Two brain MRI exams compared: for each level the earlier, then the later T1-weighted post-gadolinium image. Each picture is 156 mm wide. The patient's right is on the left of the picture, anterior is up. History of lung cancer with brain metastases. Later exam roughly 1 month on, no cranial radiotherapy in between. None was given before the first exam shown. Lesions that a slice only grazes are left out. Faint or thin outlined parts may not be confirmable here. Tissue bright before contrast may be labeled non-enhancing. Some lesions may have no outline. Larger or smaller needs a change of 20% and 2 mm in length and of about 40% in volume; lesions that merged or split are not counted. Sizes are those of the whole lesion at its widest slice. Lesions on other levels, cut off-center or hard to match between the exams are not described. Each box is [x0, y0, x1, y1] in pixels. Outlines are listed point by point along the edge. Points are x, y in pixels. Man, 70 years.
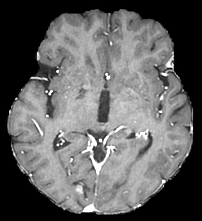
Level 1, earlier: lesion in the right occipital lobe, 9 mm.
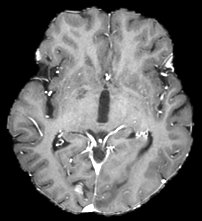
Level 1, later: the lesion in the right occipital lobe measures about the same, 8 mm.
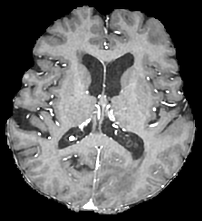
Level 2, earlier: lesion in the right frontal lobe, 5 mm, box [24, 73, 29, 79].
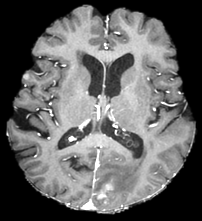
Level 2, later: the lesion in the right frontal lobe measures 6 mm, previously 5 mm (volume 0.05 to 0.07 mL), outline 26,73 30,74 29,81 22,78.
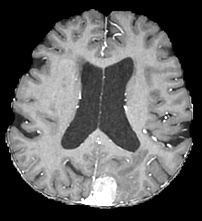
Level 3, earlier: lesion in the left parieto-occipital region, 26 mm.
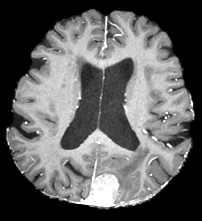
Level 3, later: the lesion in the left parieto-occipital region measures 27 mm, previously 26 mm (volume 7.1 to 9.0 mL).
- Outlined metastases on the whole exam: three earlier, three now.
- Their volume is 9.3 mL, previously 7.4 mL.
- Among the lesions described: one stable.